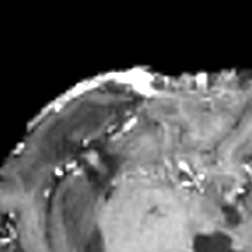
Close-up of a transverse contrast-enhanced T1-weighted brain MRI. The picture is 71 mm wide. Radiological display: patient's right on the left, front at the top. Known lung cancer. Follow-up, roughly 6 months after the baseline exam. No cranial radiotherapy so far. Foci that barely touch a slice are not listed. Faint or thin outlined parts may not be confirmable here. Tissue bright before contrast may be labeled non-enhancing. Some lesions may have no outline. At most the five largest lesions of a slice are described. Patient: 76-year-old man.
{"cavity": "in the right cerebral hemisphere, 18 × 14 mm", "lesion 1": "enhancement along the surgical cavity in the right cerebral hemisphere, 8 × 4 mm"}